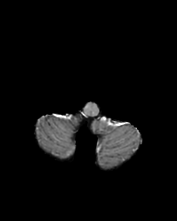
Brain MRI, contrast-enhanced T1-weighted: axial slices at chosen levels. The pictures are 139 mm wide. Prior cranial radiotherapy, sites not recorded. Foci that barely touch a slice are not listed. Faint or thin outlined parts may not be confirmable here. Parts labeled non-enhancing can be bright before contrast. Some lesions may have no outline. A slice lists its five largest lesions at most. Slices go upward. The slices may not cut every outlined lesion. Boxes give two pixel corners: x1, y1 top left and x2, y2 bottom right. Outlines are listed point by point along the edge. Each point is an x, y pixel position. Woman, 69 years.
Slice 1: Metastasis in the left medial cerebellum, 5 × 4 mm, (103, 119).
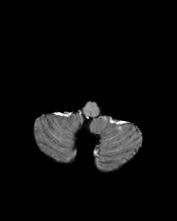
Slice 2: Enhancing metastasis in the left medial cerebellum, 3 mm, (104, 116); poorly enhancing lesion in the left cerebellar hemisphere, 5 mm, (119, 127).
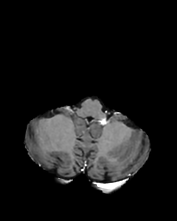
Slice 3: Metastasis in the left posterior fossa, 7 × 7 mm, (103, 122).
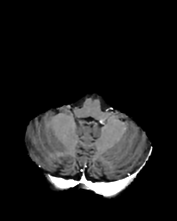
Slice 4: Enhancing metastasis at the surface of the right cerebellar hemisphere, 3 mm, (68, 106); enhancing lesion in the left posterior fossa, 6 × 3 mm, (100, 121).
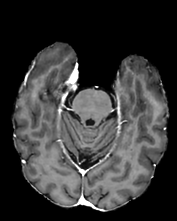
Slice 5: Sheet-like enhancing lesion over the right temporal region, 22 × 8 mm, (73, 78).
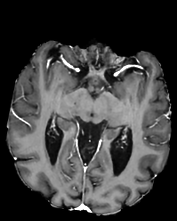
Slice 6: No metastasis recorded here.
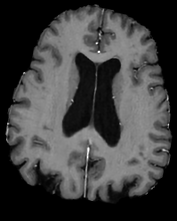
Slice 7: No metastasis is outlined at this level.
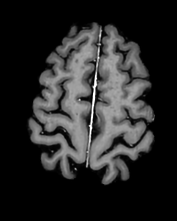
Slice 8: No metastasis is outlined at this level.
The exam shows five outlined metastases, 0.92 mL in all. The largest by volume lies over the right temporal region and measures 22 × 8 mm. Supratentorial: one; infratentorial: four.